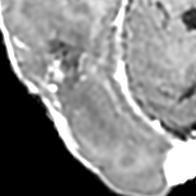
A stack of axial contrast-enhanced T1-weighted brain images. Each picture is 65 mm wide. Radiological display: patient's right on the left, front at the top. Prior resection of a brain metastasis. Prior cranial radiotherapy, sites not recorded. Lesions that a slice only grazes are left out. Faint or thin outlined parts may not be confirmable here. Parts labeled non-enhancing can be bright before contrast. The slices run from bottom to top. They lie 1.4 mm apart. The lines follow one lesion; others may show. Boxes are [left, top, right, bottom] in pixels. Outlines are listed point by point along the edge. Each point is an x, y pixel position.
Slice 1: the lesion has no outline here.
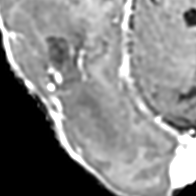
Slice 2: 4 mm, faint, box [69, 45, 75, 56].
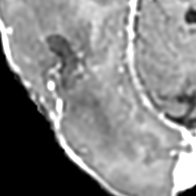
Slice 3: 12 × 5 mm in three parts, parts at box [72, 48, 77, 52] and box [73, 65, 84, 74] and box [84, 73, 90, 80].
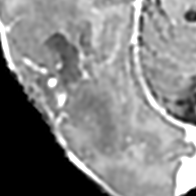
Slice 4: 10 mm long and up to 3 mm thick, outline 81,51 84,52 84,62 82,64 82,65 87,70 89,75 91,77 90,80 84,80 82,79 81,77 81,71 77,68 77,64 78,63 78,54.
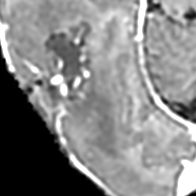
Slice 5: 17 × 6 mm in five parts, largest parts at outline 76,75 82,76 82,82 77,90 74,90 73,89 73,80 and outline 77,92 83,91 87,99 81,101 and outline 82,67 86,67 92,72 92,75 90,79 86,79 83,76 83,74 81,71.
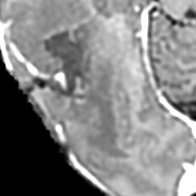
Slice 6: 10 × 6 mm in two parts, faint, parts at outline 78,77 82,81 82,88 83,90 86,87 86,84 90,84 90,89 86,94 73,93 75,88 75,78 and outline 77,98 85,102 83,105 78,105 75,102.
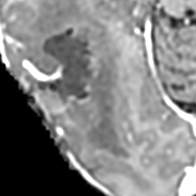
Slice 7: 8 × 5 mm in two parts, faint, parts at outline 70,94 76,95 79,100 82,100 89,96 92,97 92,100 83,105 76,105 73,101 69,100 and outline 86,86 90,86 91,90 85,90.
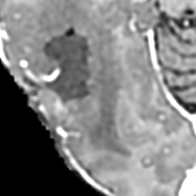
Slice 8: the lesion has no outline here.
Findings: There is enhancing tissue at the cavity margin in the right temporal lobe. It extends over 17 mm in the axial plane and 8 mm in height; volume 0.15 mL.